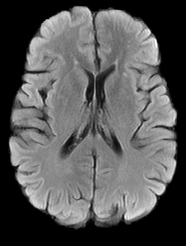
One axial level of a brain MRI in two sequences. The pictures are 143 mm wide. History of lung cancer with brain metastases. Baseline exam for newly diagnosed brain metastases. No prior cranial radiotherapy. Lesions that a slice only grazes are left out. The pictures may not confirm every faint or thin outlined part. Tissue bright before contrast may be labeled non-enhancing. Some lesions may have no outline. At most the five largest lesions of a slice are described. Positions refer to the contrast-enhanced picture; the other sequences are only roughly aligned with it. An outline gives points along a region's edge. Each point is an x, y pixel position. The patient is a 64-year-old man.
FLAIR image.
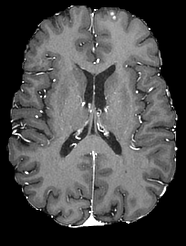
Post-contrast T1-weighted image.
An enhancing metastasis in the left frontal lobe measures 7 × 4 mm. Bright T2/FLAIR signal (edema) of 5 mm is outlined beside it. Position: outline (111, 12) (113, 12) (116, 16) (116, 20) (113, 20) (112, 19) (113, 17) (110, 15).